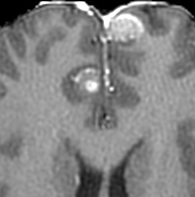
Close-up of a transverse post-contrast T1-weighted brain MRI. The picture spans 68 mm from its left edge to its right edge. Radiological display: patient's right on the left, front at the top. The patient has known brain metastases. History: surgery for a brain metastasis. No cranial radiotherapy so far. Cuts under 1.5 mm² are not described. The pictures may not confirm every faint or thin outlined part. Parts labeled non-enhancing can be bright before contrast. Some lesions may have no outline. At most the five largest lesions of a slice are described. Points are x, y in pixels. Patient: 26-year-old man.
An enhancing lesion, 12 × 10 mm, lies in the right frontal lobe. In the picture: (87, 82). An enhancing lesion, 12 × 11 mm, lies in the left frontal lobe. In the picture: (126, 27).